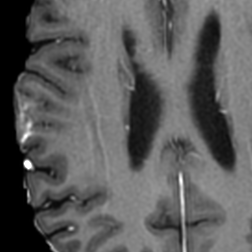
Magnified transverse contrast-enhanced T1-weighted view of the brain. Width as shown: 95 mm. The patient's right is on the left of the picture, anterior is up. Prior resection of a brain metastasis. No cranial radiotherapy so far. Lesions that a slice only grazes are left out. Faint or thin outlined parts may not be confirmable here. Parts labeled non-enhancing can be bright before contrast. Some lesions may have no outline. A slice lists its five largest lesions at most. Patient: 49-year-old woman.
Findings: A resection cavity of 10 × 6 mm lies in the right frontoparietal region. Enhancement along the surgical cavity, 4 mm, lies over the right parietal region.
Impression: Enhancement along the surgical cavity over the right parietal region.